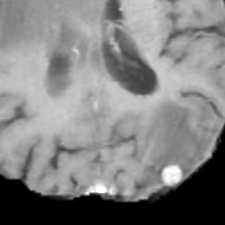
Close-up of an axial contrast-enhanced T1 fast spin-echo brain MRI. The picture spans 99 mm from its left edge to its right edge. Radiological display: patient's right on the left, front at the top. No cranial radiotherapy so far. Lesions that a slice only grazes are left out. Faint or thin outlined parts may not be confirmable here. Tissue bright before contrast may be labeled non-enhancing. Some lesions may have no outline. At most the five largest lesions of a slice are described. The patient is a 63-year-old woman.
Findings: An enhancing metastasis, 10 × 9 mm, lies in the left parieto-occipital region. It has a non-enhancing center.
Impression: Enhancing nodule in the left parieto-occipital region.